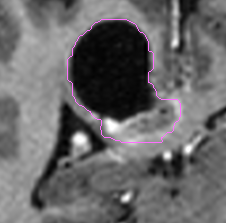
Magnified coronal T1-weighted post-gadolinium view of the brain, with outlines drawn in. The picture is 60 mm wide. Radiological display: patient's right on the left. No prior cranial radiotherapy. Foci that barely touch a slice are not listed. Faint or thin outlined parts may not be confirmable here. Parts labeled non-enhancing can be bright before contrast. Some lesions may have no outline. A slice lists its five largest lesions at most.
Magenta: surgical cavity.
Postoperative cavity in the right cerebral hemisphere, 36 × 24 mm.